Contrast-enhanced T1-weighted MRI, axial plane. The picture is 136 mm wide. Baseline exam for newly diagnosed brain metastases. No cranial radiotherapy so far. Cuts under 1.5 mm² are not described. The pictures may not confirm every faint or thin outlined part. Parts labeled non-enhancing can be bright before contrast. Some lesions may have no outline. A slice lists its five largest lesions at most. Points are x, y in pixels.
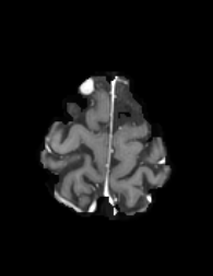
Findings: Two lesions are outlined on this slice. There is a plaque-like enhancing deposit over the right parietal region, measuring 22 mm long and up to 5 mm thick. Location in the picture: (59, 197). In the right frontal region there is a metastasis, 12 × 10 mm. Position: (87, 87).
Impression: Multiple brain metastases.